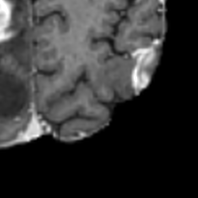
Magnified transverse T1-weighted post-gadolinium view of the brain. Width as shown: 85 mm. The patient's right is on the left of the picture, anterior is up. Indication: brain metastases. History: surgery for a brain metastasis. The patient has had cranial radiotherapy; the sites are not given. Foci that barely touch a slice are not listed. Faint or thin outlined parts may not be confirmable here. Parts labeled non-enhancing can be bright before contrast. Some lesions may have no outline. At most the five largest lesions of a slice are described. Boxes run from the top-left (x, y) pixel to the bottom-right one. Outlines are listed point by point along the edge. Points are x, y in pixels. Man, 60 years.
- A resection cavity of 18 × 8 mm lies in the left parietal lobe. Position: box (135, 50) to (160, 88).
- There is an enhancing mass in the right cerebral hemisphere, measuring 21 × 11 mm in the part shown. Location in the picture: box (0, 0) to (16, 47).
- Enhancing tissue at the cavity margin, 20 mm long and up to 5 mm thick, lies over the left parietal region. In the picture: outline 138,48 151,48 152,52 144,56 142,64 137,68 135,79 137,85 142,90 137,93 132,91 132,70 136,64 136,60 132,58 132,51.